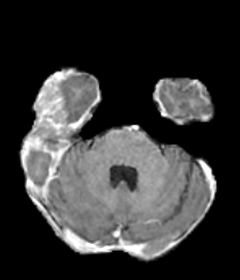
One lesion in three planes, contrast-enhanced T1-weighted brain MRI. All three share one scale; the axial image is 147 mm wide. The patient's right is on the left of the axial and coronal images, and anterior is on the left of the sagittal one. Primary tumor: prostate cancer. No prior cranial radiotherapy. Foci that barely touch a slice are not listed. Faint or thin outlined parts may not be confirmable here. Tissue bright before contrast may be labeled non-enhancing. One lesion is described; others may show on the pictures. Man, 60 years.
Axial: 130 mm from end to end in three parts.
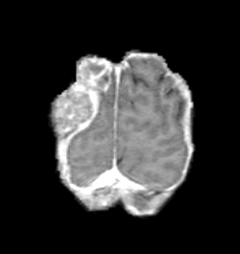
Coronal: 104 mm from end to end in four parts.
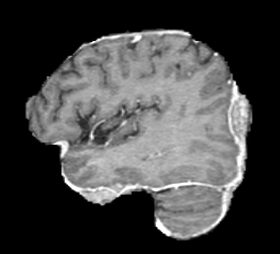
Sagittal: 139 mm from end to end in seven parts.
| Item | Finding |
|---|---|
| Lesion | thin, surface-based enhancing metastasis on both sides of the midline |
| Size | 130 mm in the axial plane and 140 mm in height, 78 mL |